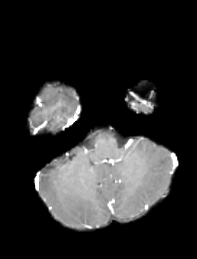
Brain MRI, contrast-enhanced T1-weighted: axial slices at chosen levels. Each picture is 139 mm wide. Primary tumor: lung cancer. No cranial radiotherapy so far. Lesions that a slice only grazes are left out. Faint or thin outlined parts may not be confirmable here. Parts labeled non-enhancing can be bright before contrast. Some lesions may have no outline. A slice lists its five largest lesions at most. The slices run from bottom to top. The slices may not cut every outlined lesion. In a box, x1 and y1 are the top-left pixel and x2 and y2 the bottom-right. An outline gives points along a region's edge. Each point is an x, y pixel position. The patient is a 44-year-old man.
Slice 1: No lesion marked on this slice.
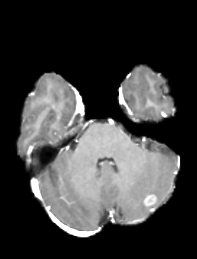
Slice 2: Enhancing nodule in the left cerebellar hemisphere, 11 × 9 mm.
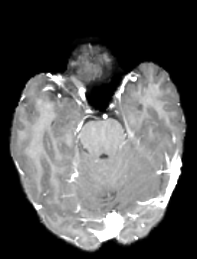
Slice 3: No lesion marked on this slice.
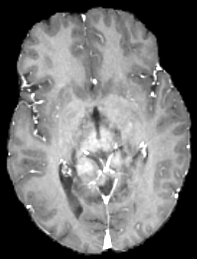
Slice 4: No metastasis is outlined at this level.
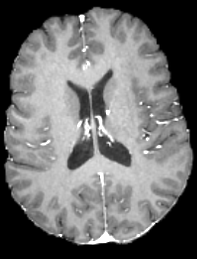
Slice 5: No metastasis is outlined at this level.
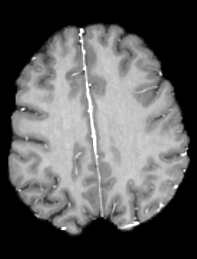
Slice 6: No lesion marked on this slice.
A single metastasis is outlined in the left cerebellar hemisphere: 11 × 9 mm, 0.42 mL.